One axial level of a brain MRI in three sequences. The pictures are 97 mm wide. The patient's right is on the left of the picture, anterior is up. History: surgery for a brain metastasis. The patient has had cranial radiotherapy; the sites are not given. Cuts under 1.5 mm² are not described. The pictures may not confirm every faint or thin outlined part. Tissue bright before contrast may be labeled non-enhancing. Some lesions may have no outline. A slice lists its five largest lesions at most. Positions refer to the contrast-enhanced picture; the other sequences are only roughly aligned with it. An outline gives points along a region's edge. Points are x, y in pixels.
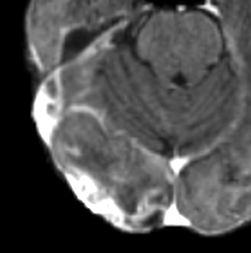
Post-contrast T1-weighted image.
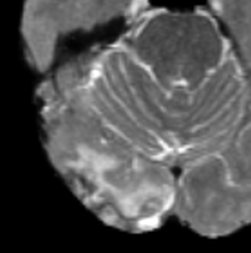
T2-weighted image.
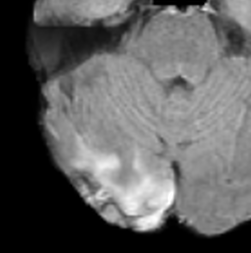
T2 FLAIR image.
Postoperative cavity near the tentorium on the right, 29 × 12 mm. T2/FLAIR-bright signal of 44 × 22 mm, edema or treatment change, borders it. Position: outline 63,166 69,166 75,172 81,174 89,174 97,185 101,185 107,191 109,198 119,208 119,217 96,217 90,215 78,203 75,195 67,186 65,178 61,175 61,167. There is enhancement along the surgical cavity over the right cerebral hemisphere, measuring 10 × 7 mm. It lies within the bright signal around the cavity. In the picture: outline 119,211 125,213 125,221 130,223 130,230 114,226 112,222 107,221 110,215 117,217.